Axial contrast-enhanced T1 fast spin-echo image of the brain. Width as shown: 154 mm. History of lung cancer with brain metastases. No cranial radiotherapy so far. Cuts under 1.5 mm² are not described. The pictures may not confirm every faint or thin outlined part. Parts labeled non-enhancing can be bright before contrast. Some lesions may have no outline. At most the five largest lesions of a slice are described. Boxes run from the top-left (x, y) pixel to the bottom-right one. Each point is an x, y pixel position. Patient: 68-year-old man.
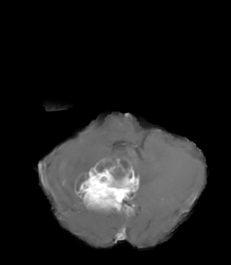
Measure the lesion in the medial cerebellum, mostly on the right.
About 46 × 38 mm.
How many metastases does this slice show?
One: 46 × 38 mm in the medial cerebellum, mostly on the right.
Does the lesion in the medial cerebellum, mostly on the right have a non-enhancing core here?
Yes, a non-enhancing core is outlined in it.